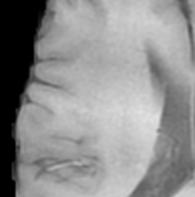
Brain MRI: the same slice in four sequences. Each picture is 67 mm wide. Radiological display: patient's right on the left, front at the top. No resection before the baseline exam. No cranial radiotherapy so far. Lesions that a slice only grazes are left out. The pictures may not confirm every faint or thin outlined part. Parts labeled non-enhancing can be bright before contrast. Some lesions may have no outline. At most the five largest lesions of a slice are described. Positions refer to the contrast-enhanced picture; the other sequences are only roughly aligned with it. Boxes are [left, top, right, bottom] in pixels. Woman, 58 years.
Unenhanced T1-weighted image.
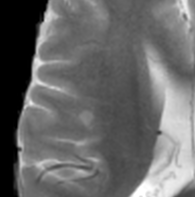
T2-weighted image.
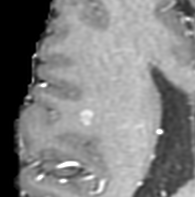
Contrast-enhanced T1-weighted image.
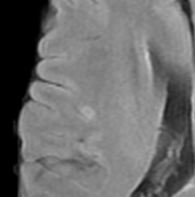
FLAIR image.
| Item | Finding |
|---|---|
| Lesion 1 | enhancing lesion in the right frontoparietal region, 7 × 6 mm; box [79, 109, 95, 127] |